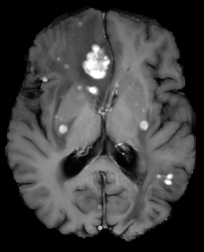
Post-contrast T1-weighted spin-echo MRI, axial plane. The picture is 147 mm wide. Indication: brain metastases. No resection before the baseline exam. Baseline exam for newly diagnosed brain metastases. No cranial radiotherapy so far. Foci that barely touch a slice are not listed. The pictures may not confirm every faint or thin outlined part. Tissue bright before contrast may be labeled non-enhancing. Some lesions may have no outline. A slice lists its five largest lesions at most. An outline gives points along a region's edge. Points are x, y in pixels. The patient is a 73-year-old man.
- In the right subinsular region there is a metastasis, 5 × 4 mm. Position: outline (62, 126) (64, 126) (67, 131) (65, 132) (61, 131) (60, 128).
- Near the midline there is an enhancing lesion, 24 × 15 mm in two parts. In the picture: parts at outline (104, 56) (108, 57) (110, 60) (110, 64) (104, 65) (103, 61) (101, 65) (98, 65) (96, 66) (98, 67) (101, 73) (101, 76) (98, 79) (95, 79) (92, 76) (92, 71) (95, 71) (96, 70) (92, 67) (89, 67) (90, 61) (91, 60) (94, 61) (99, 60) and outline (94, 45) (99, 46) (99, 51) (97, 52) (96, 56) (92, 50) (92, 46).
- There is an enhancing metastasis in the right cerebral hemisphere, measuring 8 × 6 mm. In the picture: outline (90, 87) (97, 87) (99, 91) (98, 94) (92, 95) (89, 90).
- An enhancing lesion, 6 × 5 mm, lies in the left deep gray matter. Location in the picture: outline (144, 121) (147, 124) (147, 127) (144, 129) (140, 125).
- In the left temporoparietal region there is a metastatic lesion, 9 × 5 mm. In the picture: outline (169, 172) (171, 172) (173, 174) (173, 176) (169, 179) (170, 183) (167, 184) (165, 183) (165, 179) (167, 179) (168, 178) (166, 177) (166, 175).